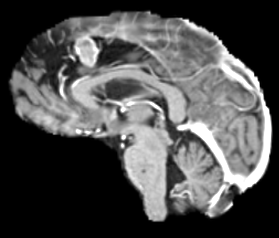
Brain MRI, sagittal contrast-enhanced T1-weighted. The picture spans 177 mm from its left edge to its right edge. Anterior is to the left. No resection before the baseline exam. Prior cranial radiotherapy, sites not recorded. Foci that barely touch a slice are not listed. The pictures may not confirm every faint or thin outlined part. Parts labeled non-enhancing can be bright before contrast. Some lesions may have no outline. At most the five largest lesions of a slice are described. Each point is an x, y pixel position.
A metastatic lesion in the left frontal lobe measures 24 × 15 mm. It has a part labeled non-enhancing. Position: (84, 46).